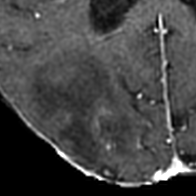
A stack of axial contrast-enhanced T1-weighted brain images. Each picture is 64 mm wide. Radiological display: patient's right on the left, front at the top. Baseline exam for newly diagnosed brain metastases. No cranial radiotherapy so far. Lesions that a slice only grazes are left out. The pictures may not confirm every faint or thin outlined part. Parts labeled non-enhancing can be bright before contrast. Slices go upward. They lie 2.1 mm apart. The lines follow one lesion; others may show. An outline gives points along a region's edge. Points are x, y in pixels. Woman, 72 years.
Slice 1: the lesion has no outline here.
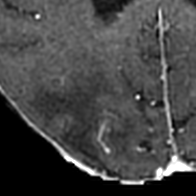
Slice 2: 11 × 5 mm, outline 102,122 109,124 109,130 101,140 111,148 112,152 110,155 105,154 101,144 96,140.
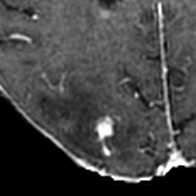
Slice 3: 13 × 7 mm in two parts, parts at outline 109,116 114,124 114,134 100,142 96,138 94,125 97,118 and outline 101,146 107,146 111,150 112,154 110,157 106,157 101,152.
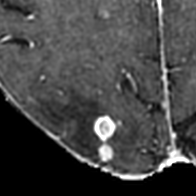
Slice 4: 16 × 8 mm, outline 103,113 109,114 117,124 116,134 110,143 114,155 111,161 102,161 96,153 100,141 94,134 94,119.
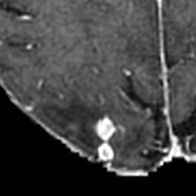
Slice 5: 15 × 9 mm, outline 106,116 116,123 116,134 112,139 112,147 116,156 111,161 99,161 96,158 96,147 100,144 100,141 96,136 94,125 97,118.
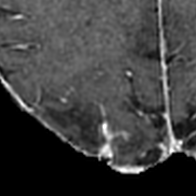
Slice 6: 12 × 6 mm, outline 104,121 108,121 114,130 112,139 114,155 108,159 96,153 105,140 100,134 100,125.
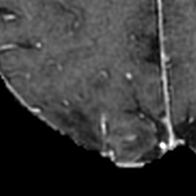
Slice 7: the lesion has no outline here.
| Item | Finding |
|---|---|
| Lesion | enhancing lesion in the right parieto-occipital region |
| Size | 16 × 8 mm axial, 10 mm high, 0.53 mL |